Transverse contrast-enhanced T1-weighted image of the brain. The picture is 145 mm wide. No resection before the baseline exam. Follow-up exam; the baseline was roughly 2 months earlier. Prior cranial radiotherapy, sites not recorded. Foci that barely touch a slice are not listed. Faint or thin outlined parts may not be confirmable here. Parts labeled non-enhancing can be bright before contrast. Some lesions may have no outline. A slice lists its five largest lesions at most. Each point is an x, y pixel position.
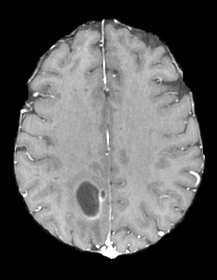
Findings: A largely non-enhancing lesion, 30 × 24 mm, lies in the right parieto-occipital region. In the picture: (88, 196).
Impression: Largely non-enhancing lesion in the right parieto-occipital region.